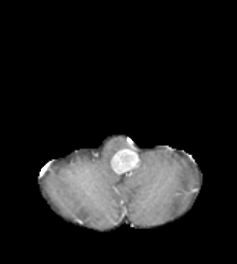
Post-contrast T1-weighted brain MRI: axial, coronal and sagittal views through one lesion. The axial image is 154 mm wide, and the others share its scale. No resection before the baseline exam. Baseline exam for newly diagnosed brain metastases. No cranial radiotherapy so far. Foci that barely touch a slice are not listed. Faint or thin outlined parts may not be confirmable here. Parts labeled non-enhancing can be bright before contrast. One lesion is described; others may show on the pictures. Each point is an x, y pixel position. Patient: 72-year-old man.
Axial: 20 × 18 mm, (125, 160).
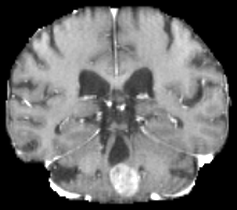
Coronal: 24 × 20 mm, (125, 181).
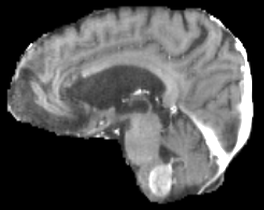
Sagittal: 24 × 18 mm, (160, 180).
{"lesion": "enhancing lesion in the posterior fossa, near the midline", "size": "20 × 18 mm axial, 24 mm high, 3.8 mL"}